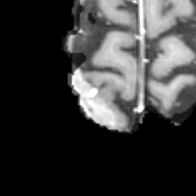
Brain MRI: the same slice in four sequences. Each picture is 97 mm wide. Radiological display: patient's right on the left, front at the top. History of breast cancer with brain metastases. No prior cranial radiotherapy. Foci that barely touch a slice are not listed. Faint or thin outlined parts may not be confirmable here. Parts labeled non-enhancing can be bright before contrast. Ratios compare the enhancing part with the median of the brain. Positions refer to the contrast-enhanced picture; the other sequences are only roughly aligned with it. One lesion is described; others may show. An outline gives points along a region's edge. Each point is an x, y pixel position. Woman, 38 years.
Post-contrast T1-weighted image.
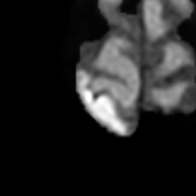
Diffusion-weighted image.
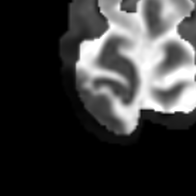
ADC map.
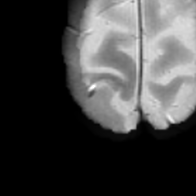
Susceptibility-weighted image.
Over the right frontoparietal region there is a plaque-like enhancing deposit, 38 mm long and up to 10 mm thick. Location in the picture: outline (78, 67) (82, 70) (82, 77) (87, 83) (94, 87) (94, 90) (89, 91) (89, 96) (102, 96) (100, 99) (103, 103) (121, 117) (126, 125) (123, 129) (118, 130) (115, 128) (106, 128) (103, 124) (99, 124) (97, 121) (92, 120) (86, 114) (84, 108) (80, 105) (80, 94) (74, 89) (71, 83) (71, 77). The ADC of the enhancing part is about 0.8 times that of brain.